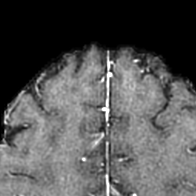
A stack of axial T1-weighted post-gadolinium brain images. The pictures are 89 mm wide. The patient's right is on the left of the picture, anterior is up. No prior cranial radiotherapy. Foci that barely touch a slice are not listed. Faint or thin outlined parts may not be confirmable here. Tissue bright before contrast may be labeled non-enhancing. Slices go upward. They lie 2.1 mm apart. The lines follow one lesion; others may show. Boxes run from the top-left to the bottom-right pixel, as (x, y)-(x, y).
Slice 1: the lesion has no outline here.
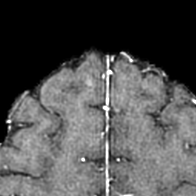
Slice 2: 5 mm, box (84, 77)-(94, 86).
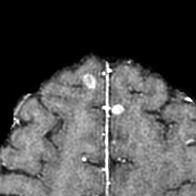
Slice 3: 8 × 7 mm, box (81, 73)-(97, 89).
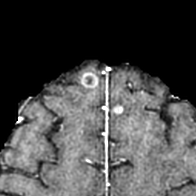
Slice 4: 10 × 9 mm, with a non-enhancing core, box (80, 70)-(98, 89).
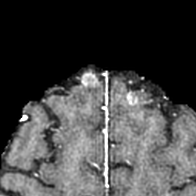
Slice 5: 9 × 8 mm, box (81, 70)-(98, 88).
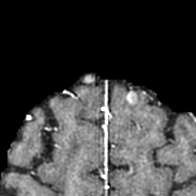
Slice 6: 6 × 5 mm, box (83, 73)-(95, 85).
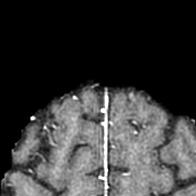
Slice 7: the lesion has no outline here.
{"lesion": "enhancing nodule in the right frontal lobe", "size": "10 × 9 mm axial, 10 mm high, 0.36 mL", "non-enhancing core": "8%"}